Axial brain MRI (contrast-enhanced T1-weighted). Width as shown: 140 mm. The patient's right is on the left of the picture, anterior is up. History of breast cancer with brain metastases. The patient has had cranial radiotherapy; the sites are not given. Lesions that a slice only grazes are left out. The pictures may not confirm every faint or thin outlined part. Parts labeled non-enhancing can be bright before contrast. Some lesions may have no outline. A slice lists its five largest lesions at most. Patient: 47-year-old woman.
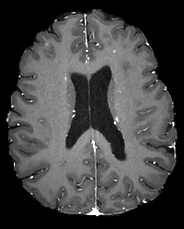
Findings: Three metastases lie at this level. A metastasis, 2 mm, lies in the right frontal lobe. In the left frontal lobe there is a metastasis, 3 mm. An enhancing metastasis, 4 mm, lies in the left deep gray matter.
Impression: Multiple brain metastases.